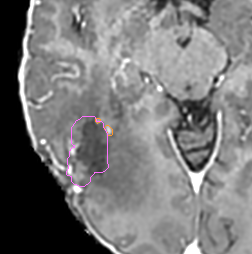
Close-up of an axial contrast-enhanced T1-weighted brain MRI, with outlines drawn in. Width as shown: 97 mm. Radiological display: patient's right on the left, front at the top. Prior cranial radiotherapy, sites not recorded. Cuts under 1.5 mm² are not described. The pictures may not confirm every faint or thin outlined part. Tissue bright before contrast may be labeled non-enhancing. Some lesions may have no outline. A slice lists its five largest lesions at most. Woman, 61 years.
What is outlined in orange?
In the right temporal lobe there is enhancing tissue at the cavity margin, 2 mm. It is faint on this slice. There is enhancement along the surgical cavity in the right cerebral hemisphere, measuring 4 mm.
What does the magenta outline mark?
There is a surgical cavity in the right temporal lobe, 27 × 16 mm on this slice.